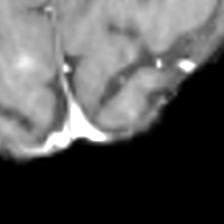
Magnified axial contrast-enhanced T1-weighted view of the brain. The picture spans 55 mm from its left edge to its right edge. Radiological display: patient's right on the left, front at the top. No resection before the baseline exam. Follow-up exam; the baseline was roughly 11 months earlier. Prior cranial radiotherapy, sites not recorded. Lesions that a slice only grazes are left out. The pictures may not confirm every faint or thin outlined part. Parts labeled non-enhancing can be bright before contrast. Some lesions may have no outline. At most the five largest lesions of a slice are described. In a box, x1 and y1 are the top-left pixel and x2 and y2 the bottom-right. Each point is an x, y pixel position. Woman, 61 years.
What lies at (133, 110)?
An enhancing metastasis in the left frontoparietal region measures 3 mm.
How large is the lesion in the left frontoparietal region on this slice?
About 3 mm.